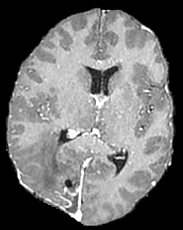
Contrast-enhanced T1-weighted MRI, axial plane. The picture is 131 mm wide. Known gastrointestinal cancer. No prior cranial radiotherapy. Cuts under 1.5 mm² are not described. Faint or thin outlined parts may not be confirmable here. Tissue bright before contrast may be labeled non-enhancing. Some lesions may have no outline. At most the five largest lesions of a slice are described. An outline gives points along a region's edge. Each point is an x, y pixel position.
Findings: There is a surgical cavity near the tentorium on the right, 26 × 15 mm on this slice. Position: outline 65,179 68,179 73,185 76,182 79,183 79,210 77,213 69,213 66,209 70,205 71,200 63,189 63,183. There is enhancement along the surgical cavity in the right parieto-occipital region, measuring 9 × 6 mm. It is faint on this slice. In the picture: outline 60,175 65,175 68,179 66,179 64,183 59,183 56,176.
Impression: Enhancement along the surgical cavity in the right parieto-occipital region.